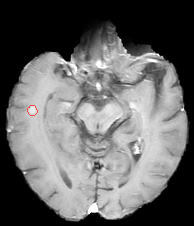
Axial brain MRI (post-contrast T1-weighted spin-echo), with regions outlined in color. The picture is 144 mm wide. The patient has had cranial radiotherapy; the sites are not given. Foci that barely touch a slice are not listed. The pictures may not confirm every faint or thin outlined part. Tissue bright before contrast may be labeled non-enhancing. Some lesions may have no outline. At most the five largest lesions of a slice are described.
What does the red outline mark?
A lesion in the right temporal lobe measures 7 × 7 mm. It is faint on this slice.